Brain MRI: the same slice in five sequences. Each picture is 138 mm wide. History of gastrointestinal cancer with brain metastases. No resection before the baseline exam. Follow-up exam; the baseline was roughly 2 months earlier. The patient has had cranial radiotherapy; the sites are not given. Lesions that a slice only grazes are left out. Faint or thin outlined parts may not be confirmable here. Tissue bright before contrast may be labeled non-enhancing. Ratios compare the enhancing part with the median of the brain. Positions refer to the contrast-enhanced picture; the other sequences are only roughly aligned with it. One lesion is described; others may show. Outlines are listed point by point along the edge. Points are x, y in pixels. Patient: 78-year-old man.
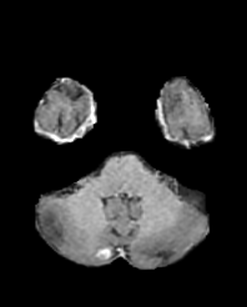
Post-contrast T1-weighted image.
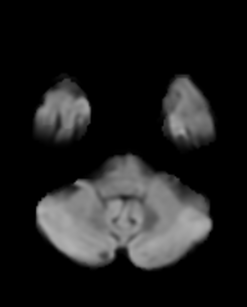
Diffusion-weighted image.
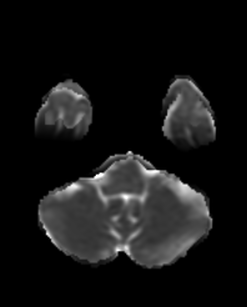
ADC map.
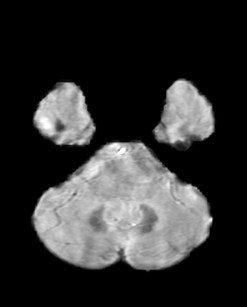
Susceptibility-weighted image.
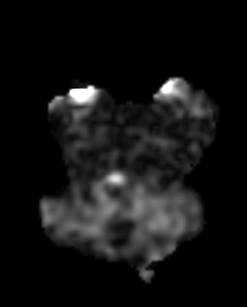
Arterial spin labeling perfusion image.
There is a metastatic lesion in the right cerebellar hemisphere, measuring 12 × 9 mm. A non-enhancing core lies within it. Location in the picture: outline 110,246 114,247 111,251 111,258 108,261 100,261 95,257 98,248. The ADC of the enhancing part is about 1.1 times that of brain. There is no marked susceptibility signal loss in it. The ASL signal of the enhancing part is about 0.5 times that of brain.